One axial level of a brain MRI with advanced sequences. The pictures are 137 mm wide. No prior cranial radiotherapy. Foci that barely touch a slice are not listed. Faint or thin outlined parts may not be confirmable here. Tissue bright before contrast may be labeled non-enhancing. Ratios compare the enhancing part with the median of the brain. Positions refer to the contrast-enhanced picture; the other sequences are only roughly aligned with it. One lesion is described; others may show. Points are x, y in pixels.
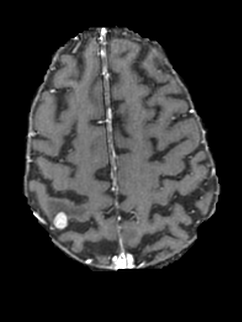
T1-weighted post-gadolinium image.
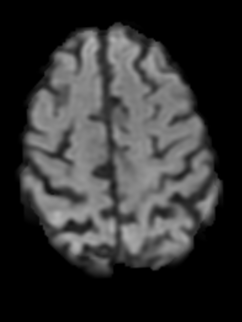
Diffusion-weighted image.
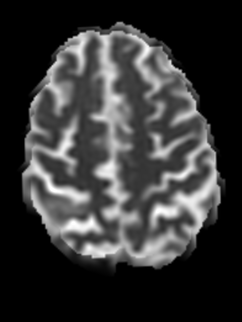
ADC map.
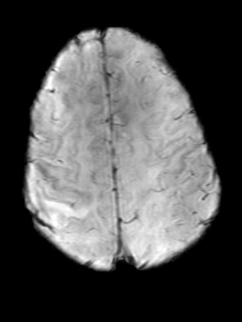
Susceptibility-weighted image.
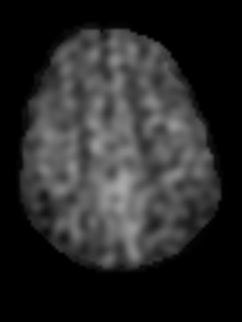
ASL perfusion image.
An enhancing lesion in the right parietal lobe measures 12 × 9 mm. Location in the picture: (60, 220). The ADC of the enhancing part is about 1.3 times that of brain. There is no marked susceptibility signal loss in it. The ASL signal of the enhancing part is about 1.0 times that of brain.